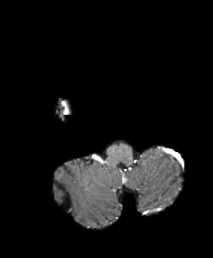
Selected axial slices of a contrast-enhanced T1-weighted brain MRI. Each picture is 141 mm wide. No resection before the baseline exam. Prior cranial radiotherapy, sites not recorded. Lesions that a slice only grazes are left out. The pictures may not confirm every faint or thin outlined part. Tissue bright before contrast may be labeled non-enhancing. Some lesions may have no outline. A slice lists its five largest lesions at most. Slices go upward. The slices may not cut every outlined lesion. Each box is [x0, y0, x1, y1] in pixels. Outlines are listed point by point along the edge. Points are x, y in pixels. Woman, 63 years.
Slice 1: Enhancing metastasis in the cerebellum near the midline, 6 × 5 mm, (124, 179).
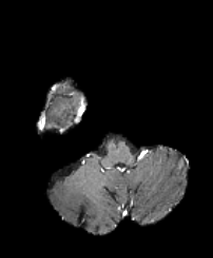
Slice 2: No lesion marked on this slice.
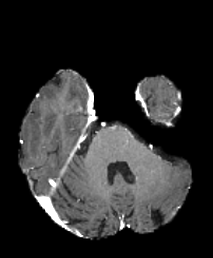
Slice 3: Enhancing nodule in the left cerebellar hemisphere, 3 mm, (174, 211).
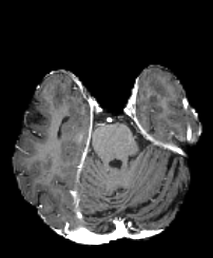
Slice 4: No metastasis is outlined at this level.
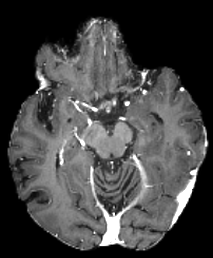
Slice 5: Enhancing lesion in the left temporal lobe, 3 mm, (188, 152).
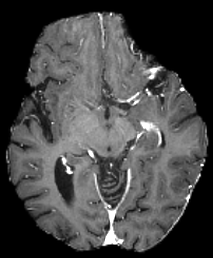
Slice 6: Poorly enhancing lesion in the right parieto-occipital region, 2 mm, (53, 222).
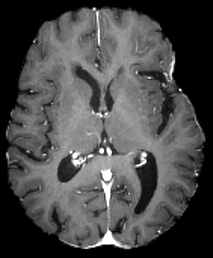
Slice 7: No metastasis recorded here.
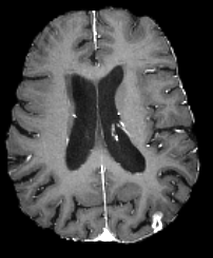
Slice 8: Metastatic lesion in the left parieto-occipital region, 14 × 9 mm, (157, 224).
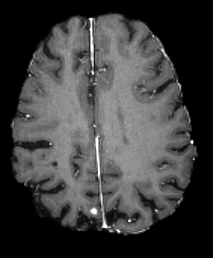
Slice 9: Metastasis in the paramedian parieto-occipital region, 6 × 5 mm, (94, 211).
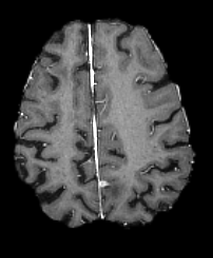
Slice 10: Faint lesion in the right frontal lobe, 4 mm, (49, 70); enhancing metastasis in the paramedian parietal region, 7 × 5 mm, (102, 183).
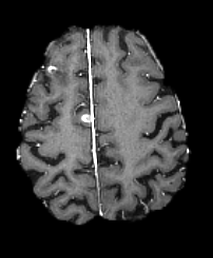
Slice 11: Enhancing nodule in the right frontal lobe, 7 × 6 mm, (50, 68); enhancing nodule in the paramedian frontal region, 8 × 7 mm, (86, 118).
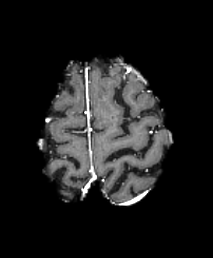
Slice 12: No metastasis is outlined at this level.
Nine metastases are outlined on this exam, with a total volume of 1.2 mL. The largest by volume, 14 × 9 mm, is in the left parieto-occipital region. Supratentorial: seven; infratentorial: two.